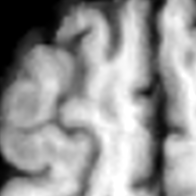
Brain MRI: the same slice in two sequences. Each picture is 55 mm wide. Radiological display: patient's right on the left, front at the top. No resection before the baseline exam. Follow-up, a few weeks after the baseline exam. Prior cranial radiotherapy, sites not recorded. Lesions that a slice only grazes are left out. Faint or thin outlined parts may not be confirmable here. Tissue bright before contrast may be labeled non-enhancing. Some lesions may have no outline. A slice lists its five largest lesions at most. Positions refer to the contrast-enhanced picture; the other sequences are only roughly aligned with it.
Unenhanced T1-weighted image.
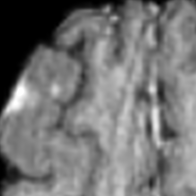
Post-contrast T1-weighted image.
Findings: A metastasis in the right frontal lobe measures 11 × 8 mm. An enhancing metastasis, 6 × 3 mm, lies in the right frontal lobe.
Impression: Multiple brain metastases.